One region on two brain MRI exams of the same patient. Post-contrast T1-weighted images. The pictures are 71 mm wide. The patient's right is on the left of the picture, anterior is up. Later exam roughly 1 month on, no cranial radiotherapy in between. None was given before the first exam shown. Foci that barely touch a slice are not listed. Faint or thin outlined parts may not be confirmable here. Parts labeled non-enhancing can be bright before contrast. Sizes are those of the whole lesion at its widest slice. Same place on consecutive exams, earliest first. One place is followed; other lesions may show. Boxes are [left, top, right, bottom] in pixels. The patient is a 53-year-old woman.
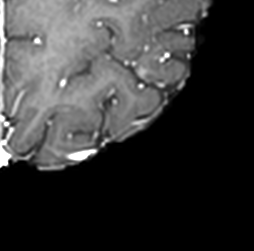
First exam: 4 mm, 0.02 mL, box [137, 67, 146, 77].
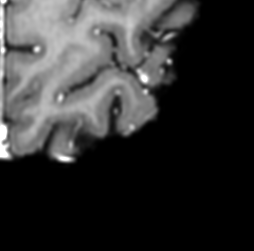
Second exam: 4 mm, 0.03 mL, box [140, 70, 150, 82].
- A lesion in the left parietal lobe is followed.
- On the second exam, it measures 4 mm, previously 4 mm (volume 0.02 to 0.03 mL).